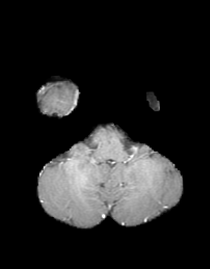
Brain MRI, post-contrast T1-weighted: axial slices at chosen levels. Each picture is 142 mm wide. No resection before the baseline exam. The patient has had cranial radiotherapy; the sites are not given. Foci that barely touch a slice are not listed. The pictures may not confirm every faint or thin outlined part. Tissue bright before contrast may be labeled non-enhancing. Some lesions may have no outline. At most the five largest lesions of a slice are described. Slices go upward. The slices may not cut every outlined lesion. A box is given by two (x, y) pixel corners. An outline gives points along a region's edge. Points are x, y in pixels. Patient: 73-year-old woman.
Slice 1: No lesion marked on this slice.
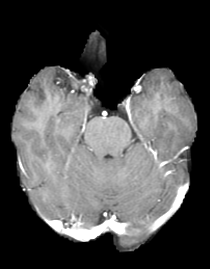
Slice 2: No metastasis recorded here.
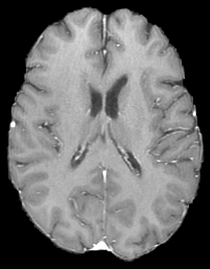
Slice 3: No metastasis recorded here.
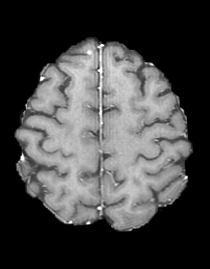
Slice 4: Enhancing metastasis in the right frontal lobe, 4 mm, box (86, 50)-(92, 55).
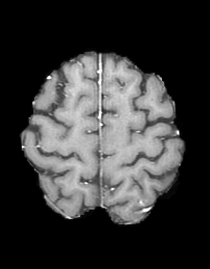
Slice 5: Enhancing metastasis in the left parietal lobe, 6 × 3 mm, box (139, 199)-(144, 207).
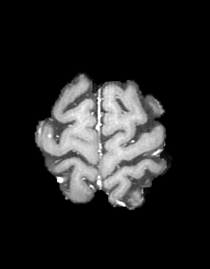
Slice 6: Metastasis in the right frontal region, 4 mm, box (47, 133)-(52, 138).
- The exam shows three outlined metastases, 0.10 mL in all.
- The largest by volume lies in the left parietal lobe and measures 6 × 3 mm.